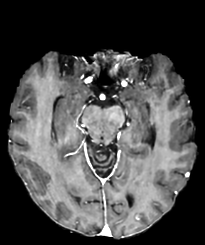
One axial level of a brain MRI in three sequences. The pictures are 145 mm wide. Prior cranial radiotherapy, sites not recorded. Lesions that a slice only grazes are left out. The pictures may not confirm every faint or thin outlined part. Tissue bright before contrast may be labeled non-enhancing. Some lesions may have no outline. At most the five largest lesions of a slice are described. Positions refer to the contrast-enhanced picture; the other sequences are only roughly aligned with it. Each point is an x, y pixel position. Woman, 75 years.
Post-contrast T1-weighted image.
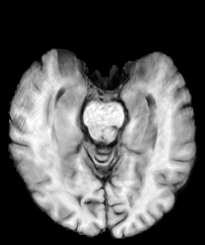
Unenhanced T1-weighted image.
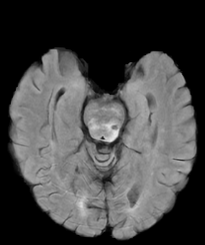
T2 FLAIR image.
Findings: A lesion, 6 × 5 mm, lies in the left occipital lobe. It is faint on this slice. Position: (137, 216).
Impression: Lesion in the left occipital lobe.